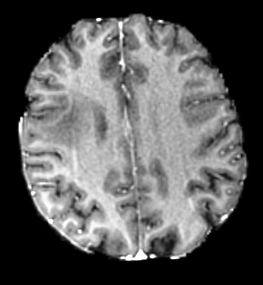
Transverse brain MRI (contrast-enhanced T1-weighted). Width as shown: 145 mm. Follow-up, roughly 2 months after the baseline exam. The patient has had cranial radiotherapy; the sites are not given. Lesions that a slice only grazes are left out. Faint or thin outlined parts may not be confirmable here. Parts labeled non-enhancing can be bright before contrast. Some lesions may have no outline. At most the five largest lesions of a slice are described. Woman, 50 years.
In the left frontal lobe there is an enhancing metastasis, 3 mm.